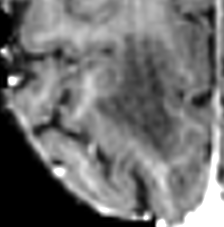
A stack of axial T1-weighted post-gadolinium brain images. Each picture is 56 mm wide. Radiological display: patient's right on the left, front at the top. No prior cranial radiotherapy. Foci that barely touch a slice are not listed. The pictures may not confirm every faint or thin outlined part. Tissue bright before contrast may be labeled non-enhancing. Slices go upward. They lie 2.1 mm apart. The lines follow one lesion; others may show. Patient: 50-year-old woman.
Slice 1: the lesion has no outline here.
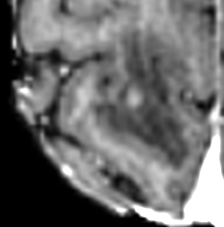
Slice 2: 6 × 6 mm.
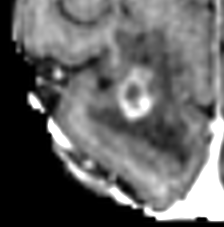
Slice 3: 14 × 11 mm.
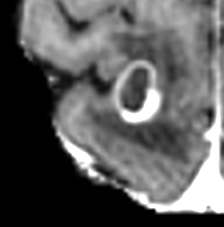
Slice 4: 17 × 14 mm, with a non-enhancing core.
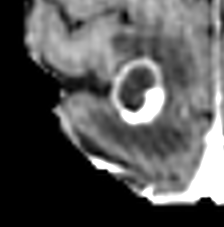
Slice 5: 18 × 15 mm, with a non-enhancing core.
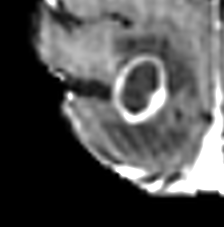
Slice 6: 19 × 15 mm, with a non-enhancing core.
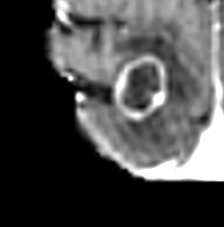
Slice 7: 18 × 14 mm, with a non-enhancing core.
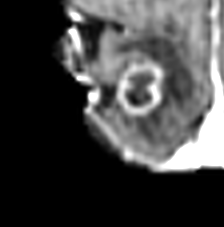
Slice 8: 15 × 12 mm, with a non-enhancing core.
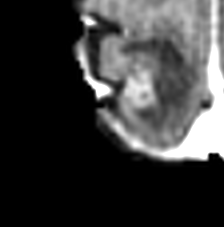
Slice 9: 11 × 9 mm.
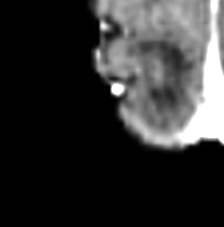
Slice 10: the lesion has no outline here.
- The images show a ring-enhancing metastasis in the right frontoparietal region.
- Overall size: 19 × 15 mm axially, 17 mm craniocaudally; volume 2.1 mL.
- About 34% of the lesion does not enhance.